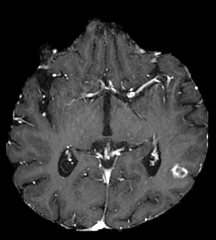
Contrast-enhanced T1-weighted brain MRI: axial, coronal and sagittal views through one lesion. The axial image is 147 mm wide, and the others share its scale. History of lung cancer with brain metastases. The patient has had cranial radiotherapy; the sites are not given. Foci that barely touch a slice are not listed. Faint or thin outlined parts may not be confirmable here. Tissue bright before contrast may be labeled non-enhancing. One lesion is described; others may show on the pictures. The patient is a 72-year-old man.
Axial: 13 × 12 mm.
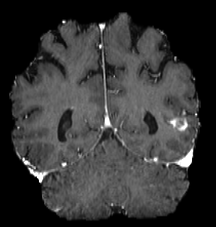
Coronal: 14 × 10 mm.
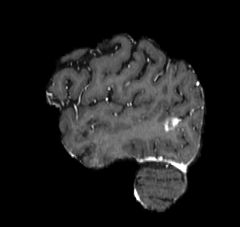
Sagittal: 13 × 10 mm.
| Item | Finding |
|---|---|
| Lesion | metastatic lesion in the left temporoparietal region |
| Size | 13 × 12 mm axial, 10 mm high, 0.66 mL |
| Non-enhancing core | 9% |